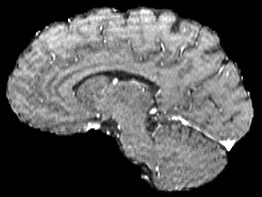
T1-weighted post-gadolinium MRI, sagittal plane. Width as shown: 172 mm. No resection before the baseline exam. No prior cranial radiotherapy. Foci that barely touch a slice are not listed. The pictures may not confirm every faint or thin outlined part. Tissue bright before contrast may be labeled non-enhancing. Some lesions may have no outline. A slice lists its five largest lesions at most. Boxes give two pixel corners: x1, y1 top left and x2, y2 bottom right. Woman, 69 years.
Findings: There is an enhancing lesion in the right parieto-occipital region, measuring 3 mm. Position: box x1=227 y1=71 x2=229 y2=76.
Impression: Enhancing metastasis in the right parieto-occipital region.